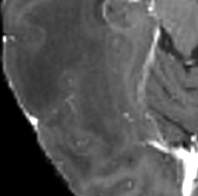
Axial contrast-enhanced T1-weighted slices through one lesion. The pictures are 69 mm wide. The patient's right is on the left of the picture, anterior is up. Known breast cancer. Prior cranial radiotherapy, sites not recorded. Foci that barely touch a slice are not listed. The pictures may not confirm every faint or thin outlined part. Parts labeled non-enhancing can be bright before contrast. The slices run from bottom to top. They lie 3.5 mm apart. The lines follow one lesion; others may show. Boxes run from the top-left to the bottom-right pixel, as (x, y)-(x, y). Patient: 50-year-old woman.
Slice 1: the lesion has no outline here.
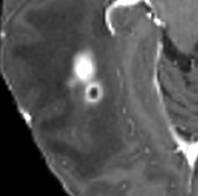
Slice 2: 21 × 12 mm, box (69, 47)-(105, 107).
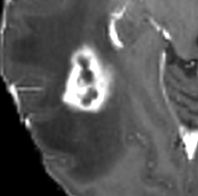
Slice 3: 25 × 18 mm, with a non-enhancing core, box (59, 45)-(117, 113).
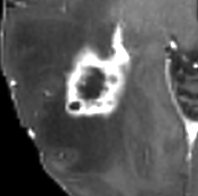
Slice 4: 27 × 26 mm, with a non-enhancing core, box (65, 45)-(129, 115).
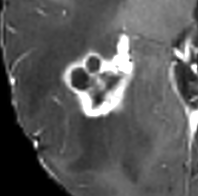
Slice 5: 25 × 22 mm, with a non-enhancing core, box (63, 49)-(133, 119).
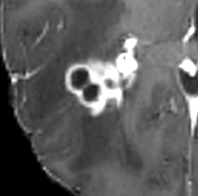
Slice 6: 24 × 20 mm, with a non-enhancing core, box (64, 55)-(123, 115).
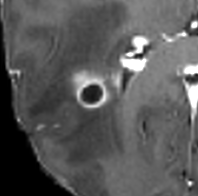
Slice 7: 20 × 16 mm, with a non-enhancing core, box (71, 71)-(123, 109).
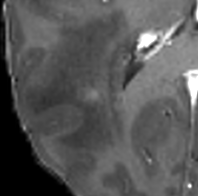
Slice 8: 5 × 5 mm, faint, box (85, 87)-(99, 101).
Findings: The images show an enhancing metastasis in the right cerebral hemisphere. It measures 27 × 26 mm in the axial plane and 24 mm in total height, with a volume of 6.4 mL. The non-enhancing core makes up 22% of its volume.